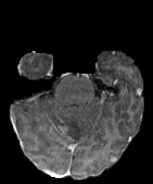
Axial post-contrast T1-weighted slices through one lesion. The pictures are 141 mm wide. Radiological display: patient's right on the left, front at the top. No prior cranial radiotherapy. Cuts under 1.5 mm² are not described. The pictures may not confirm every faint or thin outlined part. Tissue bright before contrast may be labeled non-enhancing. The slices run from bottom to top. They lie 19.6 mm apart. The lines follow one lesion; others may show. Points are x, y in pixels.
Slice 1: the lesion has no outline here.
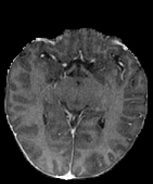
Slice 2: 70 mm from end to end in three parts, parts at (6, 116) and (16, 137) and (47, 174).
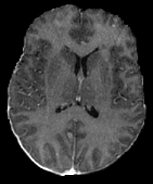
Slice 3: 110 mm long and up to 4 mm thick, (16, 67).
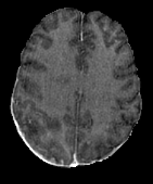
Slice 4: 99 mm from end to end in three parts, parts at (21, 134) and (19, 70) and (25, 127).
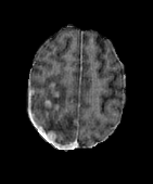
Slice 5: 82 mm from end to end in two parts, parts at (51, 136) and (47, 103).
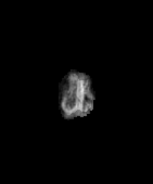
Slice 6: the lesion has no outline here.
There is a plaque-like enhancing deposit over the right cerebral hemisphere. It extends over 110 mm in the axial plane and 97 mm in height; volume 25 mL.